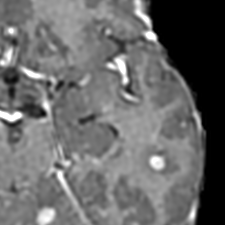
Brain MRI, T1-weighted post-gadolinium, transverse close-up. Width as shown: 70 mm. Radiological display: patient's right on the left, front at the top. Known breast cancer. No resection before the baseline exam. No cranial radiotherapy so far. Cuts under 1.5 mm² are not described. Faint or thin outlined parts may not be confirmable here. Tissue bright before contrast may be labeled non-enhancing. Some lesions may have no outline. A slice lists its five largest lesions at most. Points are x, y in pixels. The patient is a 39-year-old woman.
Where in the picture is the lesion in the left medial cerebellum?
(46, 215).
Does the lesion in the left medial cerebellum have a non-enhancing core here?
No non-enhancing core is outlined in it.
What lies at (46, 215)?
An enhancing nodule in the left medial cerebellum measures 8 × 6 mm in the part shown.